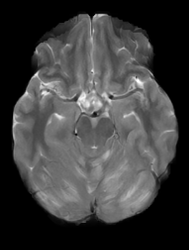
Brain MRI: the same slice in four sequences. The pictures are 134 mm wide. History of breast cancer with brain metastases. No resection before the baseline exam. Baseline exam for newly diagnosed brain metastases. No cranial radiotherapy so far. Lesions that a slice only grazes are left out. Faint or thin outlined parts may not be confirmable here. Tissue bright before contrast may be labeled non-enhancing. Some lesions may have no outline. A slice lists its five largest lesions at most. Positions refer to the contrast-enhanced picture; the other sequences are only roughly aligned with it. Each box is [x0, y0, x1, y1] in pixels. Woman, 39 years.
T2-weighted image.
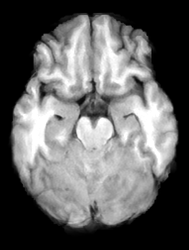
Pre-contrast T1-weighted image.
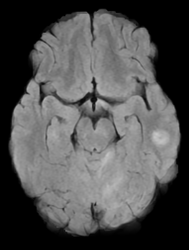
FLAIR image.
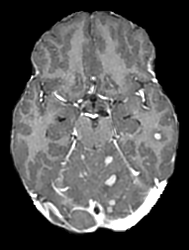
Contrast-enhanced T1-weighted image.
Six metastases lie at this level. In the right medial cerebellum there is an enhancing metastasis, 5 × 3 mm. Location in the picture: box [80, 172, 87, 177]. There is a metastasis in the left medial cerebellum, measuring 8 × 7 mm. T2/FLAIR-bright signal of 9 × 5 mm, in keeping with edema, is outlined beside it. In the picture: box [104, 155, 113, 166]. There is an enhancing metastasis in the left cerebellar hemisphere, measuring 27 × 10 mm in three parts. T2/FLAIR-bright signal of 23 × 12 mm, in keeping with edema, is outlined beside it. Location in the picture: parts at box [105, 175, 116, 186] and box [108, 207, 112, 212] and box [109, 200, 116, 205]. A faint lesion near the tentorium on the left measures 3 mm. Location in the picture: box [123, 195, 126, 199]. A metastasis, 6 × 5 mm, lies in the left temporal lobe. Bright T2/FLAIR signal (edema) of 13 × 10 mm surrounds it. In the picture: box [154, 133, 161, 140].